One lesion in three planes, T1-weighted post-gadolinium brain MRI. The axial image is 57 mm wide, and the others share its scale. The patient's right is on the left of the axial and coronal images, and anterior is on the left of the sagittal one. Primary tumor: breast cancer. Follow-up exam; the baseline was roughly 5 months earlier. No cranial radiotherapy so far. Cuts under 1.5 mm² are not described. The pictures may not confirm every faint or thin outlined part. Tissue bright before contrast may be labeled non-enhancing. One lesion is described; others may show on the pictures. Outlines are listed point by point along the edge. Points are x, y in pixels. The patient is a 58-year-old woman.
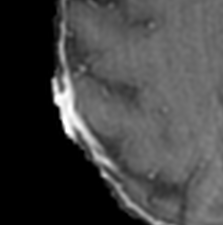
Axial: 16 mm long and up to 5 mm thick, outline 66,74 73,85 73,108 84,123 84,135 75,129 73,138 65,133 59,108 54,102 54,80 60,80 60,89 62,90 64,86 61,80.
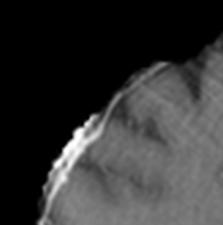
Coronal: 18 mm long and up to 5 mm thick, outline 87,120 93,123 84,135 87,139 93,140 84,145 83,153 72,169 64,164 50,180 49,173 62,153 62,149 73,139 73,132 81,128.
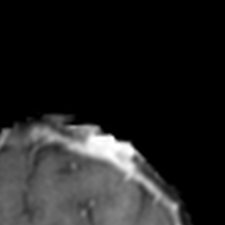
Sagittal: 18 × 10 mm, outline 79,125 97,125 103,133 109,133 119,141 130,142 140,154 133,160 135,166 118,169 109,161 79,153 72,142 82,141 80,137 91,130.
The images show a thin, surface-based enhancing metastasis over the right parietal region. It extends over 16 mm in the axial plane and 17 mm in height; volume 0.58 mL.